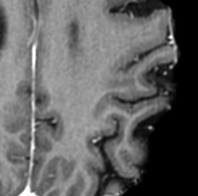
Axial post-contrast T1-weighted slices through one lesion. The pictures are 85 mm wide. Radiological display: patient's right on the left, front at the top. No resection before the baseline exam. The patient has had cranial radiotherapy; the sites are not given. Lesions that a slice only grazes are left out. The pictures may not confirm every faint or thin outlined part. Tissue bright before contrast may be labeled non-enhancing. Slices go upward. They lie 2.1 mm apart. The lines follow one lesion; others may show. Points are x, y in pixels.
Slice 1: the lesion has no outline here.
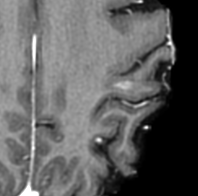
Slice 2: 8 × 5 mm, (120, 85).
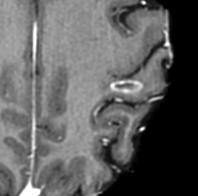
Slice 3: 16 × 8 mm, with a non-enhancing core, (126, 87).
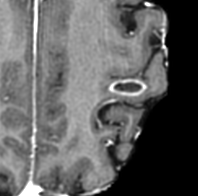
Slice 4: 16 × 10 mm, with a non-enhancing core, (126, 88).
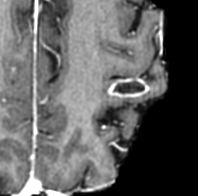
Slice 5: 18 × 10 mm, with a non-enhancing core, (133, 87).
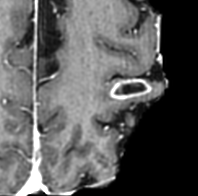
Slice 6: 18 × 10 mm, with a non-enhancing core, (122, 89).
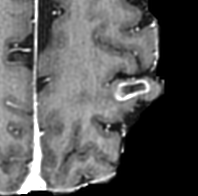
Slice 7: 17 × 10 mm, with a non-enhancing core, (126, 90).
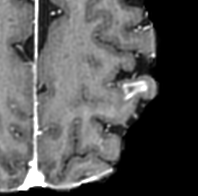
Slice 8: 13 × 8 mm, (128, 89).
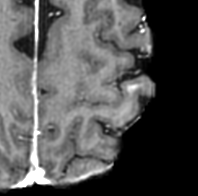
Slice 9: 7 × 5 mm, (130, 87).
Findings: There is an enhancing metastasis in the left frontoparietal region. Overall size: 18 × 10 mm axially, 15 mm craniocaudally; volume 1.4 mL. About 28% of the lesion does not enhance.